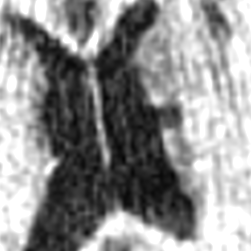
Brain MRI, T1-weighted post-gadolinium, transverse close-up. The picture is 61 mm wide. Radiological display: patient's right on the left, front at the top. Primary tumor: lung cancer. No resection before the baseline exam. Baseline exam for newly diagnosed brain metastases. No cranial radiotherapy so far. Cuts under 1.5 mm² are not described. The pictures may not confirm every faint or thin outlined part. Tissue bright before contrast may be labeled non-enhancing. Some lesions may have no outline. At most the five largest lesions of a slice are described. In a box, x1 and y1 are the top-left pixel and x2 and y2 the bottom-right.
There is a metastasis in the left deep gray matter, measuring 4 mm. Location in the picture: box x1=151 y1=93 x2=163 y2=108.